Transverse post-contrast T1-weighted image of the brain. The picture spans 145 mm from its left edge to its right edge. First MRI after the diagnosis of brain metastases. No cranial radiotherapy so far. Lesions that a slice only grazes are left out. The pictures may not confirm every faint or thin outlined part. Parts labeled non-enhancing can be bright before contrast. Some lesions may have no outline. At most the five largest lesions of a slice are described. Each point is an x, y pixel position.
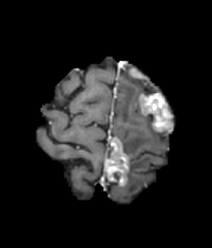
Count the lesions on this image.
Three: 36 × 22 mm in the left frontoparietal region, 14 × 8 mm in the left frontal lobe and 34 × 20 mm in the left frontal lobe.
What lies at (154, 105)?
A metastasis in the left frontal lobe measures 34 × 20 mm.